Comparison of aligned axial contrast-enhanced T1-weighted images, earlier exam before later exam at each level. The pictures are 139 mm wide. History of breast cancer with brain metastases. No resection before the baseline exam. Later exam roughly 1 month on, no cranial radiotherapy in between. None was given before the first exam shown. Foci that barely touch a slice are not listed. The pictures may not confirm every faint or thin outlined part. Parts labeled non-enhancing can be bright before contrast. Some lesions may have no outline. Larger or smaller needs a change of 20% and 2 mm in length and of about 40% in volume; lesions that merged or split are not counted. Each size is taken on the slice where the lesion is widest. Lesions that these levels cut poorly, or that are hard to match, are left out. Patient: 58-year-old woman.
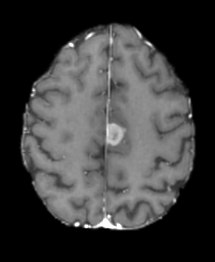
Level 1, earlier: lesion in the left cerebral hemisphere, 16 mm.
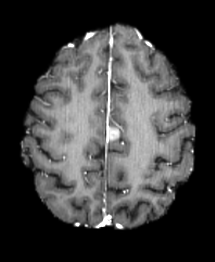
Level 1, later: the lesion in the left cerebral hemisphere has shrunk from 16 to 12 mm (volume 1.1 to 0.35 mL).
- Outlined metastases on the whole exam: one earlier, one now.
- Their total volume went from 1.1 to 0.35 mL.
- Among the lesions described: one smaller.